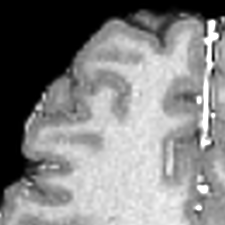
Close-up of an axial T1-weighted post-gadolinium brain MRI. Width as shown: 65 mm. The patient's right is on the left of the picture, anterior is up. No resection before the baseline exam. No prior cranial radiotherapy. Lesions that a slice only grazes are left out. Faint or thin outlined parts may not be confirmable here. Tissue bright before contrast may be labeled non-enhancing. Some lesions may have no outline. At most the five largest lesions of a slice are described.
{"lesion 1": "enhancing lesion in the right frontal lobe, 2 mm"}